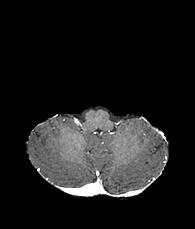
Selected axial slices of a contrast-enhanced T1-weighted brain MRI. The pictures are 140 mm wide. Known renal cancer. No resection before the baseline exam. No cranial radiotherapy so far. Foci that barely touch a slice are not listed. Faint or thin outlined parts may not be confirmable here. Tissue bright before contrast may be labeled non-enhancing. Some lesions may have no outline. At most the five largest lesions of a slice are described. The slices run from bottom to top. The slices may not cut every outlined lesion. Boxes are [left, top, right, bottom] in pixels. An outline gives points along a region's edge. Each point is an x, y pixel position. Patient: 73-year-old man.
Slice 1: No metastasis recorded here.
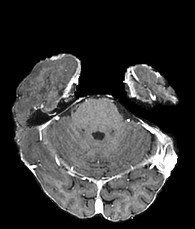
Slice 2: No metastasis recorded here.
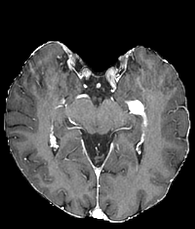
Slice 3: Metastatic lesion in the left cerebral hemisphere, 14 × 11 mm, outline 136,99 143,104 143,114 132,114 129,111 127,103.
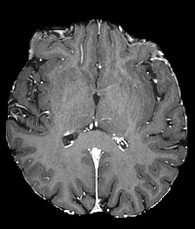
Slice 4: No metastasis recorded here.
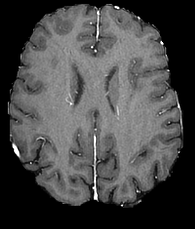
Slice 5: No metastasis recorded here.
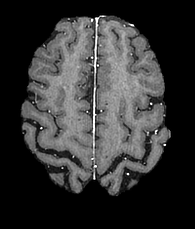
Slice 6: Enhancing lesion in the right frontal lobe, 2 mm, box [77, 66, 80, 68].
Number of metastases: two; total tumor volume 0.70 mL. The largest by volume lies in the left cerebral hemisphere and measures 14 × 11 mm.